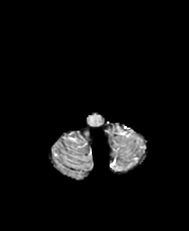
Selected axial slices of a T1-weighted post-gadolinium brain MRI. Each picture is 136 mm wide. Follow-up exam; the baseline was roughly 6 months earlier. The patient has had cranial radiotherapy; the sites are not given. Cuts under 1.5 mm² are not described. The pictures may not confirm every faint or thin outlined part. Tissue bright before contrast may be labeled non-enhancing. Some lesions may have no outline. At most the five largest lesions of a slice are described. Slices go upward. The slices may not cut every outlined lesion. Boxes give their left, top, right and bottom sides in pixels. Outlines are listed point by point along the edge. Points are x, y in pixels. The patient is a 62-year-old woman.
Slice 1: Enhancing lesion in the right cerebellar hemisphere, 2 mm.
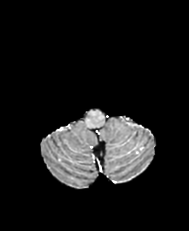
Slice 2: Metastasis in the left cerebellar hemisphere, 2 mm; enhancing metastasis in the left cerebellar hemisphere, 2 mm.
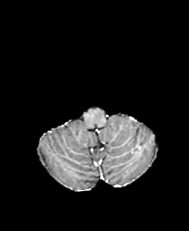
Slice 3: Enhancing metastasis in the left cerebellar hemisphere, 4 mm.
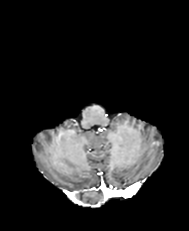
Slice 4: Enhancing nodule in the left cerebellar hemisphere, 5 mm.
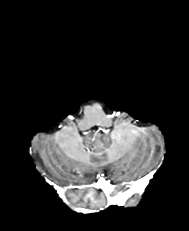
Slice 5: No metastasis is outlined at this level.
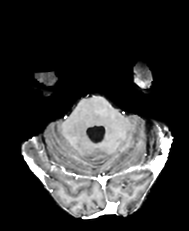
Slice 6: No metastasis is outlined at this level.
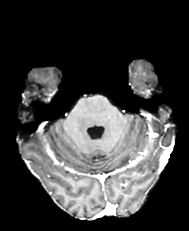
Slice 7: Enhancing tissue at the cavity margin near the tentorium on the left, 6 × 4 mm.
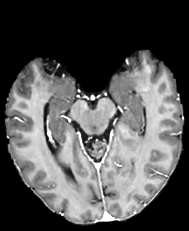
Slice 8: Enhancing nodule in the cerebellum near the midline, 2 mm.
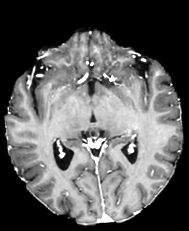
Slice 9: Faint lesion in the right parieto-occipital region, 3 mm, (66, 193).
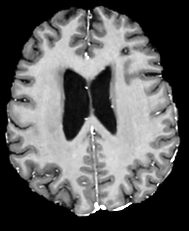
Slice 10: Faint lesion in the left frontal lobe, 2 mm, (126, 50).
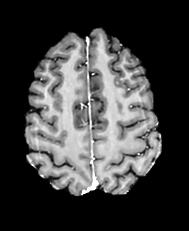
Slice 11: Enhancing lesion in the left frontal lobe, 2 mm.
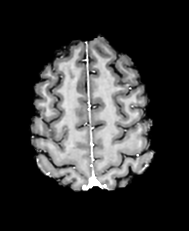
Slice 12: Enhancing metastasis in the left frontal lobe, 2 mm.
Findings: Outlined metastases on these slices: nine. The largest by volume, 4 mm, is in the left cerebellar hemisphere. Surgical cavity near the tentorium on the left, 5 × 4 mm, with 0.02 mL of enhancing tissue at its margin.
Impression: Multiple brain metastases.